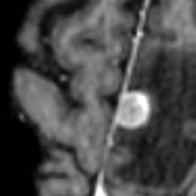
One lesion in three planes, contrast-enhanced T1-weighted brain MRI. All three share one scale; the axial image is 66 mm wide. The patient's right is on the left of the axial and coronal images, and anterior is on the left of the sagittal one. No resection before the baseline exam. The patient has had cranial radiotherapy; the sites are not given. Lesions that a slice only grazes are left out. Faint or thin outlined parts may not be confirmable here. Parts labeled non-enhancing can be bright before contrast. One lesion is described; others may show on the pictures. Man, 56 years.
Axial: 15 × 11 mm.
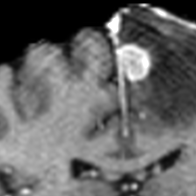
Coronal: 14 × 12 mm.
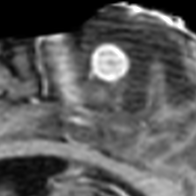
Sagittal: 14 × 14 mm.
Findings: The images show an enhancing lesion in the left frontal lobe. It measures 15 × 11 mm in the axial plane and 13 mm in total height, with a volume of 1.1 mL.